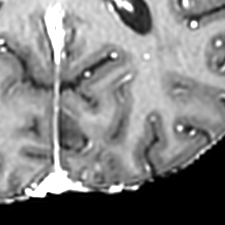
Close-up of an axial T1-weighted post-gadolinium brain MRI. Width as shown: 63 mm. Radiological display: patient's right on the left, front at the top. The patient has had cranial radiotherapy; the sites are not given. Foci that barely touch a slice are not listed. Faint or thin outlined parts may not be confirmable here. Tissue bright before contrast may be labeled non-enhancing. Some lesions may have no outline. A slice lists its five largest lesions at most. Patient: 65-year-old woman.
An enhancing metastasis in the left parieto-occipital region measures 2 mm.